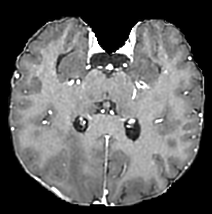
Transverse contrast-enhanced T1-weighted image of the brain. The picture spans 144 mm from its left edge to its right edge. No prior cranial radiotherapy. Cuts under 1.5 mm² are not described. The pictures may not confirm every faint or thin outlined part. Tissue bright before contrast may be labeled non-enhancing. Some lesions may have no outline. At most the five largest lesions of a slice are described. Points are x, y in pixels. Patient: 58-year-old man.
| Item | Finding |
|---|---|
| Lesion 1 | enhancing lesion in the left temporal lobe, 4 mm; (165, 71) |